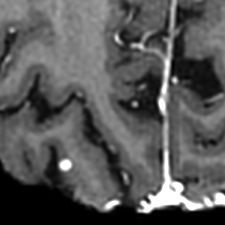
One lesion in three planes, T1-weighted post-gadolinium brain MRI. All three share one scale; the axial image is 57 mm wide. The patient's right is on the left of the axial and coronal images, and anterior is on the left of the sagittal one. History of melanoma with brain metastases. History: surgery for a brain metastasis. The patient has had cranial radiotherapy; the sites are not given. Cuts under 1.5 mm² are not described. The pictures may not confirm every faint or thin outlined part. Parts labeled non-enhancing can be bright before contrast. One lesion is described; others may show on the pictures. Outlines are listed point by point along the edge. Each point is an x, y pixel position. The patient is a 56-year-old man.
Axial: 5 × 4 mm, outline 62,153 75,161 72,170 61,172 54,165.
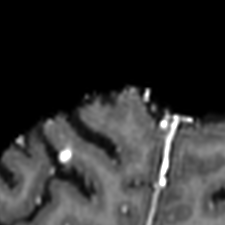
Coronal: 5 × 5 mm, outline 68,143 74,150 74,159 62,163 55,154.
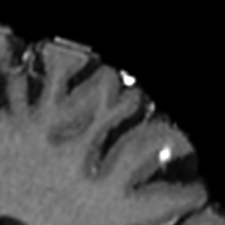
Sagittal: 5 × 4 mm, outline 164,143 171,144 171,159 162,163 157,159 157,150.
The images show a metastasis in the right parietal lobe. It measures 5 × 4 mm in the axial plane and 5 mm in total height, with a volume of 0.04 mL.